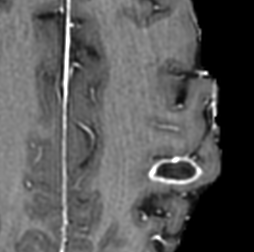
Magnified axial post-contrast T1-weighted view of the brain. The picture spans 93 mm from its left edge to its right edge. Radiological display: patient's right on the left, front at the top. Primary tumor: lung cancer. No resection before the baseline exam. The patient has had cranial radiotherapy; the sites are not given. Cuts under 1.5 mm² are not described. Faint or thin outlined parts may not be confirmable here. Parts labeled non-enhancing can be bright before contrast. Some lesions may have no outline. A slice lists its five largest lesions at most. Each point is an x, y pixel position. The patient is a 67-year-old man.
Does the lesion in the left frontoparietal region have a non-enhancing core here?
Yes, a non-enhancing core is outlined in it.
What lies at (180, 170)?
A centrally non-enhancing metastasis, 20 × 12 mm, lies in the left frontoparietal region. A rim of enhancement surrounds a non-enhancing core.
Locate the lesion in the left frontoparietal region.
(180, 170).